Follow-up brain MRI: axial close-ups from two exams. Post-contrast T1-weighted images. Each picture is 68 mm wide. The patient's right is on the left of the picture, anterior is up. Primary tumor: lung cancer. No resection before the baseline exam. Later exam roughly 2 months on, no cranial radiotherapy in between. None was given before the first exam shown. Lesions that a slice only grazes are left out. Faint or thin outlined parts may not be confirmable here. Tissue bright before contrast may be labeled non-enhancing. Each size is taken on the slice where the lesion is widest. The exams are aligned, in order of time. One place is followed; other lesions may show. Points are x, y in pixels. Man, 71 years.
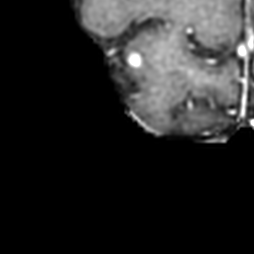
First exam: 5 mm, 0.05 mL, (134, 58).
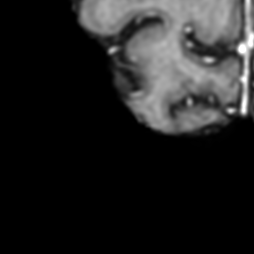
Second exam: 3 mm, 0.005 mL, faint, (133, 57).
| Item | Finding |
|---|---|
| Lesion | metastasis in the right parietal lobe |
| Second exam | decreased from 5 to 3 mm (volume 0.05 to 0.005 mL) |